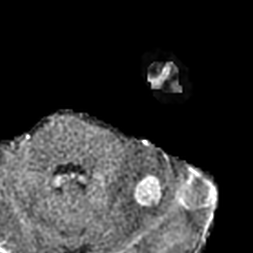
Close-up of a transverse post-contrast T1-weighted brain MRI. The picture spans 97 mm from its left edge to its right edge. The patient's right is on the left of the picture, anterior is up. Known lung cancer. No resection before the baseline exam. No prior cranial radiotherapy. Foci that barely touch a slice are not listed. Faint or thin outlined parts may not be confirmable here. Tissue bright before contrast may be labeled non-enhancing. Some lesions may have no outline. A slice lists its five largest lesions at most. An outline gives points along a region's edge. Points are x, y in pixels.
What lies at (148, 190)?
In the left cerebellar hemisphere there is an enhancing lesion, 13 × 11 mm.
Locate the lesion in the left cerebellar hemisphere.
Outline 146,175 160,178 162,195 158,204 143,208 135,202 133,192 137,182.
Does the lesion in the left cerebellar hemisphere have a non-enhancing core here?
No non-enhancing core is outlined in it.